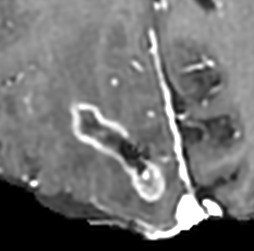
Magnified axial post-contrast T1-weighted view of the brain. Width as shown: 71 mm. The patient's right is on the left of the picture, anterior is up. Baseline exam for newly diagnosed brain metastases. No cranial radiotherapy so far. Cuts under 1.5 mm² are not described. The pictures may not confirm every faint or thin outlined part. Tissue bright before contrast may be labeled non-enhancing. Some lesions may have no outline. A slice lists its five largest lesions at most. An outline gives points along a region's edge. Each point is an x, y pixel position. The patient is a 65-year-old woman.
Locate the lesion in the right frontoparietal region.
Outline 77,99 91,101 101,107 107,117 127,126 135,141 134,146 115,130 99,124 93,113 84,110 80,114 81,132 120,154 139,174 144,171 145,161 154,162 162,170 167,180 167,192 163,199 154,205 143,200 130,187 129,179 122,174 116,163 85,147 72,134 69,106.
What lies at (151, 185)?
Enhancing tissue at the cavity margin in the right frontoparietal region measures 37 mm long and up to 9 mm thick.